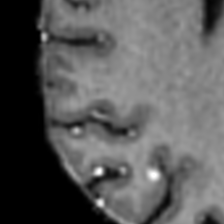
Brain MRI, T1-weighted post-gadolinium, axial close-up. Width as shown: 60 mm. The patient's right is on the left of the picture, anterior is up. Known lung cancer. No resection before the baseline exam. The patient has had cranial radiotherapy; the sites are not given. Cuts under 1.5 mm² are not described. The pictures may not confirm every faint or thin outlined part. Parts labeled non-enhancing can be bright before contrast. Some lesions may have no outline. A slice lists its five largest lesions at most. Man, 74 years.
Findings: An enhancing lesion, 4 mm, lies in the right parietal lobe.
Impression: Enhancing nodule in the right parietal lobe.